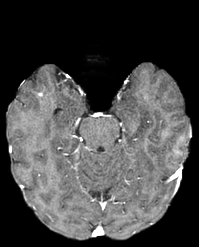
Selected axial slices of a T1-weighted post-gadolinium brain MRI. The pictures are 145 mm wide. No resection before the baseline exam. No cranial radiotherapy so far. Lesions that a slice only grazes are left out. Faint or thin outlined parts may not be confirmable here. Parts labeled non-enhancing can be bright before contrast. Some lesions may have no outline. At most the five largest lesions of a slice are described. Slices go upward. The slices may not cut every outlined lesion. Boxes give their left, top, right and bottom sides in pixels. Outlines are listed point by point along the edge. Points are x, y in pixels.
Slice 1: Enhancing metastasis in the right temporal lobe, 4 mm; metastasis in the right temporal lobe, 2 mm.
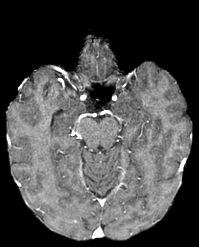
Slice 2: Lesion in the right temporal lobe, 2 mm, box left=38, top=175, right=40, bottom=177; lesion near the tentorium on the right, 3 mm.
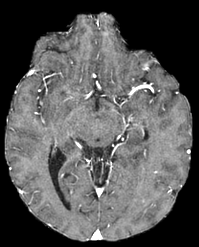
Slice 3: Poorly enhancing lesion in the left temporo-occipital region, 6 × 2 mm in two parts, parts at box left=142, top=199, right=145, bottom=203 and box left=143, top=204, right=146, bottom=207; enhancing lesion in the left temporal lobe, 4 mm.
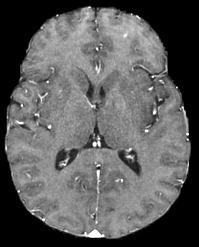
Slice 4: Poorly enhancing lesion in the right parieto-occipital region, 2 mm, box left=60, top=210, right=62, bottom=213; enhancing metastasis in the left frontal lobe, 4 mm.
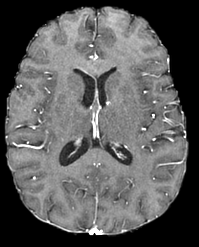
Slice 5: Metastasis near the midline, 3 mm, box left=100, top=156, right=104, bottom=157.
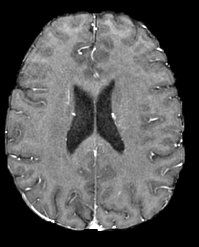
Slice 6: Metastatic lesion in the left cerebral hemisphere, 5 × 4 mm; poorly enhancing lesion in the left parietal lobe, 4 mm, box left=118, top=191, right=121, bottom=196.
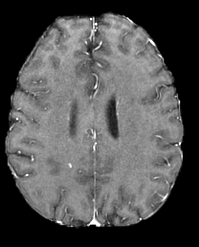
Slice 7: Lesion in the right parietal lobe, 5 × 4 mm.
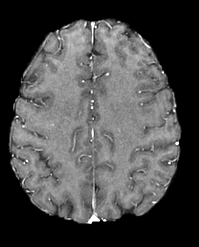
Slice 8: Enhancing lesion in the right frontal lobe, 2 mm; enhancing lesion in the right frontal lobe, 2 mm.
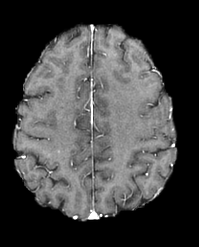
Slice 9: Faint lesion in the right frontoparietal region, 2 mm, box left=58, top=150, right=60, bottom=153.
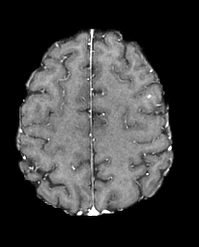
Slice 10: Metastasis in the left frontoparietal region, 2 mm, box left=123, top=135, right=125, bottom=137; enhancing lesion in the left frontal lobe, 4 mm.
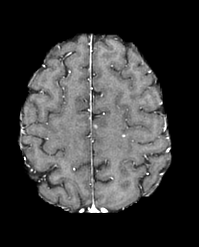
Slice 11: Lesion in the paramedian frontal region, 4 mm; metastatic lesion in the left frontoparietal region, 3 mm; lesion in the left frontal lobe, 3 mm, box left=148, top=94, right=150, bottom=98.
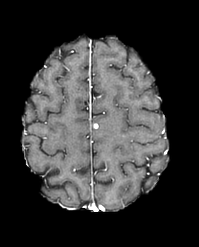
Slice 12: Metastasis in the paramedian frontal region, 5 × 5 mm; lesion in the left frontoparietal region, 2 mm, box left=123, top=135, right=125, bottom=137.
Outlined metastases on these slices: 17. The largest by volume, 5 × 5 mm, is in the paramedian frontal region.